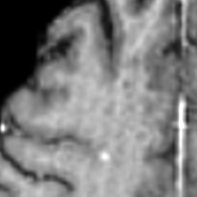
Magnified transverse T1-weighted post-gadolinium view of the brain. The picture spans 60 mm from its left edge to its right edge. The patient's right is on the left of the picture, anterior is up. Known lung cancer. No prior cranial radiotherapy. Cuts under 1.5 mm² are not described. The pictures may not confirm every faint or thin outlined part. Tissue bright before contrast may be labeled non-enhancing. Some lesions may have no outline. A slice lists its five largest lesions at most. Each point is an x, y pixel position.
{"lesion 1": "metastasis in the right frontal lobe, 4 mm; (104, 155)"}